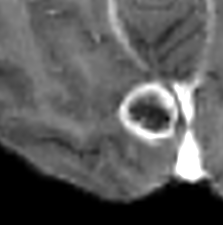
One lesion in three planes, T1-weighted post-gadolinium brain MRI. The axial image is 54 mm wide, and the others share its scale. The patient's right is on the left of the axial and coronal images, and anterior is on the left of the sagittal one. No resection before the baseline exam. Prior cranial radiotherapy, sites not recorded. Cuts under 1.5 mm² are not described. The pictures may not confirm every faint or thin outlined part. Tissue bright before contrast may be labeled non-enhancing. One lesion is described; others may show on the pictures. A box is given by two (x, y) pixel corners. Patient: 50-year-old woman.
Axial: 16 × 15 mm, box (117, 80)-(178, 146).
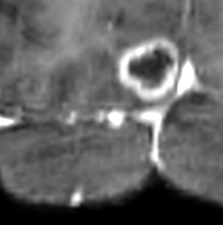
Coronal: 16 × 15 mm, box (117, 39)-(178, 100).
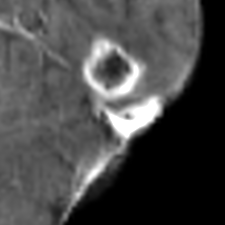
Sagittal: 17 × 15 mm, box (82, 33)-(146, 100).
- There is an enhancing metastasis near the tentorium on the right.
- It measures 16 × 15 mm in the axial plane and 16 mm in total height, with a volume of 1.7 mL.
- About 24% of the lesion does not enhance.